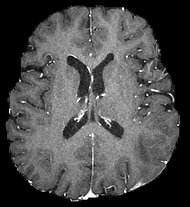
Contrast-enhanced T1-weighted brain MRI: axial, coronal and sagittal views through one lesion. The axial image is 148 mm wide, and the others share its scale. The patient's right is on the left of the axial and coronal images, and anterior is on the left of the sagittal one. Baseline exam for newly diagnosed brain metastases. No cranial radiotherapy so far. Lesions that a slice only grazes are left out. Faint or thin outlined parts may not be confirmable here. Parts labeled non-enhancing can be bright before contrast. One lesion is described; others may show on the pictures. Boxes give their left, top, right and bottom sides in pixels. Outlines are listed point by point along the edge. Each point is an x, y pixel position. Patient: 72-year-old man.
Axial: 8 × 4 mm, outline (138, 182) (142, 182) (141, 186) (134, 189) (135, 184).
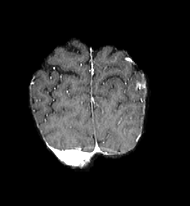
Coronal: 4 mm, box left=136, top=83, right=141, bottom=86.
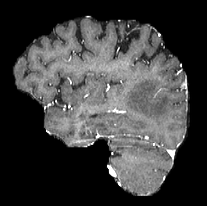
Sagittal: 4 mm, box left=181, top=83, right=186, bottom=86.
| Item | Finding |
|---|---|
| Lesion | metastasis in the left parieto-occipital region |
| Size | 8 × 4 mm axial, 3 mm high, 0.05 mL |